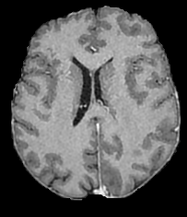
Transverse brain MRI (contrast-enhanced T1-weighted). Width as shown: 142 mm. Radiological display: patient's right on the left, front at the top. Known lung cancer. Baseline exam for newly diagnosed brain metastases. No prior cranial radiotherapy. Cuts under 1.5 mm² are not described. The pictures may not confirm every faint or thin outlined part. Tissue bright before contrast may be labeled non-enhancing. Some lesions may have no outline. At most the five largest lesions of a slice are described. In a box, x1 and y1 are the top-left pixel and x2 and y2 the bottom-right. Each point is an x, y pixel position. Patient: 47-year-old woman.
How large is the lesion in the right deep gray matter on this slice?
About 5 mm.
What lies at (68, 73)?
In the right deep gray matter there is a metastatic lesion, 5 mm. It has a part labeled non-enhancing.
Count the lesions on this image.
One: 5 mm in the right deep gray matter.